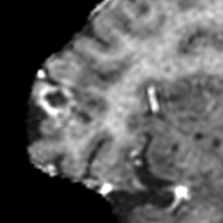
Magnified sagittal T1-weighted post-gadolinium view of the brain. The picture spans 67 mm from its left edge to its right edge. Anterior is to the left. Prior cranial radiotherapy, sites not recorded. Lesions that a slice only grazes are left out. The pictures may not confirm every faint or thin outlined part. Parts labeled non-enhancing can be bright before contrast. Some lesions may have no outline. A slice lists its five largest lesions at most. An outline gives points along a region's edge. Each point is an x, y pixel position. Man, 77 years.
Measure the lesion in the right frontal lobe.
About 13 × 12 mm.
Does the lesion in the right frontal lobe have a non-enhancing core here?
Yes, a non-enhancing core is outlined in it.
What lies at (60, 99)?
In the right frontal lobe there is a centrally non-enhancing metastasis, 13 × 12 mm. It is partly non-enhancing.